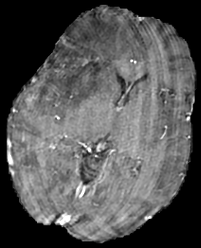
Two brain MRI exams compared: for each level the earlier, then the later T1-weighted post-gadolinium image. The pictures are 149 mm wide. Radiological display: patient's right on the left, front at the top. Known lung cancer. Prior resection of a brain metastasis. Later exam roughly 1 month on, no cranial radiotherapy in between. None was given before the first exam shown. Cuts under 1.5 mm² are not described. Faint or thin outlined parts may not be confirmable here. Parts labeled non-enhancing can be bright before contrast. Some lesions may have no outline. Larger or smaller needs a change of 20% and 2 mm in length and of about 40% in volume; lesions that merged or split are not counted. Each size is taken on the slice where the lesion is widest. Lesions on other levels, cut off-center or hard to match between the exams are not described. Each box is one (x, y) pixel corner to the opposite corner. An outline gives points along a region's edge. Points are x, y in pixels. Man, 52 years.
Level 1, earlier: no lesion outlined.
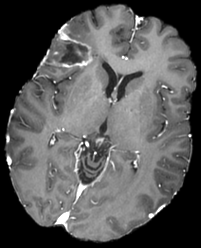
Level 1, later: the enhancement along the surgical cavity in the right fronto-insular region has newly appeared (36 mm), parts at outline 60,31 66,32 70,38 81,43 85,43 87,45 89,45 92,48 92,57 93,58 92,63 83,68 78,66 73,68 66,68 65,67 64,68 58,66 56,67 46,65 46,63 58,62 68,64 70,66 71,64 81,63 87,60 87,52 88,51 87,49 80,45 76,45 67,41 60,40 59,38 59,32 and outline 54,52 58,52 58,54 54,55.
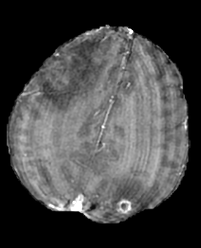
Level 2, earlier: lesion in the left parieto-occipital region, 13 mm, outline 122,199 129,200 132,203 132,210 129,214 120,214 116,211 118,206 117,203.
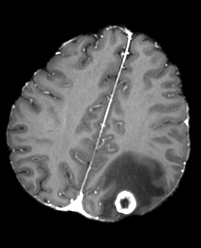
Level 2, later: the lesion in the left parieto-occipital region is larger: 18 mm, previously 13 mm, outline 121,190 129,190 136,199 136,207 129,214 117,212 115,209 115,197.
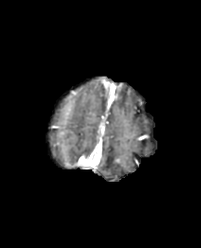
Level 3, earlier: lesion in the left parietal lobe, 3 mm, box (116, 159) to (119, 162).
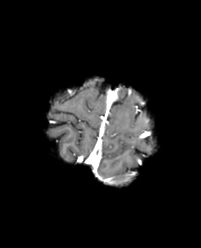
Level 3, later: the lesion in the left parietal lobe has no outline now; it measured 3 mm.
Findings: Outlined metastases on the whole exam apart from tissue at the site of surgery: two earlier, one now. Their total volume went from 0.70 to 2.9 mL. Among the lesions described: one larger, one new and one no longer outlined.